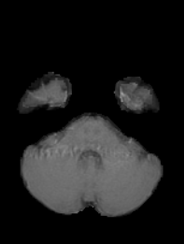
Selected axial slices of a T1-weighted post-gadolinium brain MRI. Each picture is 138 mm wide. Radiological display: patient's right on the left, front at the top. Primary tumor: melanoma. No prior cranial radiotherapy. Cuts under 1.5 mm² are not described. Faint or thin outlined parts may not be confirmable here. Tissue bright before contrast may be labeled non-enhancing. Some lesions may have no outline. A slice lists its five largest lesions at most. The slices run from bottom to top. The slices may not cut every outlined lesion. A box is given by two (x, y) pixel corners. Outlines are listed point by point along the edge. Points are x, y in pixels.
Slice 1: No metastasis is outlined at this level.
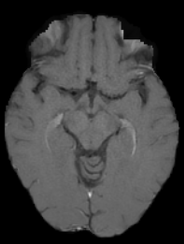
Slice 2: No lesion marked on this slice.
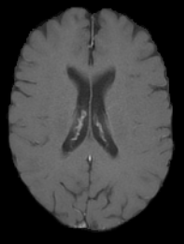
Slice 3: No metastasis is outlined at this level.
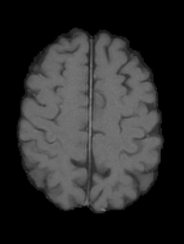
Slice 4: No metastasis recorded here.
No enhancing metastasis is recorded on this study.